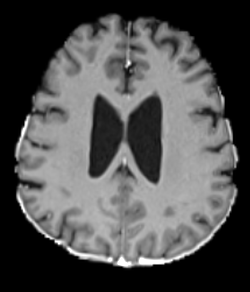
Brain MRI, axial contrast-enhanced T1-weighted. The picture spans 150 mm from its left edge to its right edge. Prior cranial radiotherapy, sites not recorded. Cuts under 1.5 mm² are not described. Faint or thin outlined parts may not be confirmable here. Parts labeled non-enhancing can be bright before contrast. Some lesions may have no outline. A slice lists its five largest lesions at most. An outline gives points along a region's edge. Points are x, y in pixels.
Four lesions are outlined on this slice. A sheet-like enhancing lesion over the right frontoparietal region measures 30 mm long and up to 4 mm thick. Position: outline (29, 115) (28, 132) (25, 135) (21, 145) (20, 163) (17, 163) (15, 156) (16, 145) (20, 139) (21, 129) (23, 128) (24, 121). A sheet-like enhancing lesion over the right cerebral hemisphere measures 70 mm long and up to 5 mm thick. In the picture: outline (16, 191) (20, 192) (21, 200) (27, 208) (28, 212) (52, 236) (57, 239) (62, 239) (63, 241) (67, 242) (81, 253) (100, 254) (101, 256) (107, 257) (109, 259) (109, 262) (82, 260) (73, 254) (71, 254) (69, 251) (65, 248) (63, 248) (61, 245) (56, 245) (52, 239) (47, 238) (42, 234) (40, 234) (39, 231) (29, 222) (27, 216) (21, 210) (20, 205) (17, 202) (16, 199). Over the left cerebral hemisphere there is a plaque-like enhancing deposit, 72 mm long and up to 4 mm thick. Position: outline (234, 190) (238, 190) (238, 194) (234, 200) (234, 205) (231, 207) (230, 215) (219, 227) (219, 230) (210, 241) (200, 249) (196, 250) (190, 256) (186, 256) (180, 260) (166, 262) (163, 265) (146, 266) (143, 263) (170, 260) (172, 257) (182, 254) (185, 250) (193, 249) (199, 241) (208, 236) (211, 231) (225, 218) (227, 210) (230, 208) (229, 200). A plaque-like enhancing deposit, 29 mm long and up to 4 mm thick, lies over the left frontoparietal region. It is faint on this slice. Position: outline (227, 120) (230, 121) (231, 130) (233, 132) (233, 143) (237, 147) (238, 163) (235, 168) (233, 153) (229, 147) (229, 144) (227, 143) (226, 133).